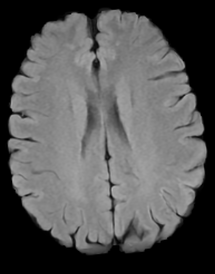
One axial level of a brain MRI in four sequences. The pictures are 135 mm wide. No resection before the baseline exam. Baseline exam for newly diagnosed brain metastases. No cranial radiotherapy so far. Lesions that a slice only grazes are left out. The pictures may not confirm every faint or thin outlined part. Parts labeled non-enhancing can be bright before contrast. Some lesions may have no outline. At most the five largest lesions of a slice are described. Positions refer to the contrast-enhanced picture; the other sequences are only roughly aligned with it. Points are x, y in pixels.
FLAIR image.
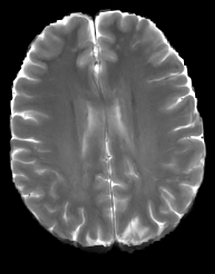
T2-weighted image.
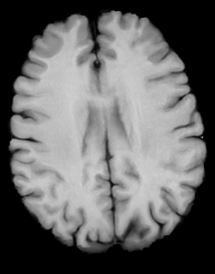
Pre-contrast T1-weighted image.
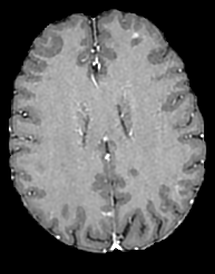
Post-contrast T1-weighted image.
{"lesion 1": "poorly enhancing lesion in the right parietal lobe, 2 mm, no edema outlined; (51, 217)", "lesion 2": "faint lesion in the right parieto-occipital region, 2 mm, no edema outlined; (93, 229)", "lesion 3": "enhancing metastasis in the right parietal lobe, 6 × 3 mm, no edema outlined; (104, 213)", "lesion 4": "metastasis in the left frontal lobe, 5 × 5 mm; (135, 34)"}